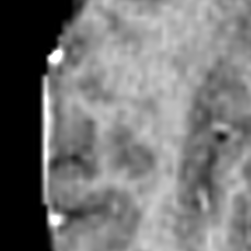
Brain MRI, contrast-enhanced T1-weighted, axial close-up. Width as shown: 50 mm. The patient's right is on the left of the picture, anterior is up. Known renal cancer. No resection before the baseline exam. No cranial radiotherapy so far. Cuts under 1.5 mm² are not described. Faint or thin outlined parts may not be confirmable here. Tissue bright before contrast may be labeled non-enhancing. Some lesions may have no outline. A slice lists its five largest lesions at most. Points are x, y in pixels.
Findings: A thin, surface-based enhancing metastasis, 24 mm long and up to 2 mm thick, lies over the right temporal region. Position: (47, 103).
Impression: Sheet-like enhancing lesion over the right temporal region.